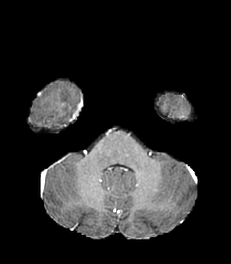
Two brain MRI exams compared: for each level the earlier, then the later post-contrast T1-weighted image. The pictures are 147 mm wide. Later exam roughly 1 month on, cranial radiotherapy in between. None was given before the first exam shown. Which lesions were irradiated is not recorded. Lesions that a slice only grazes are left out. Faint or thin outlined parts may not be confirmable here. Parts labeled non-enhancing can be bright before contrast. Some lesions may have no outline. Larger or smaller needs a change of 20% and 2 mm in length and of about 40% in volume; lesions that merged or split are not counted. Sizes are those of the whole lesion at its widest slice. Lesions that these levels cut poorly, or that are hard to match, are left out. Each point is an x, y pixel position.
Level 1, earlier: no lesion outlined.
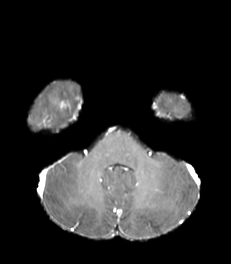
Level 1, later: the lesion in the right temporal lobe was not there before and measures 9 mm.
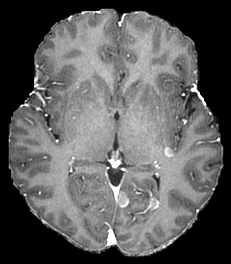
Level 2, earlier: lesion in the left parieto-occipital region, 11 mm, (123, 200); lesion in the left parieto-occipital region, 9 mm, (154, 203); lesion in the left cerebral hemisphere, 8 mm, (168, 152).
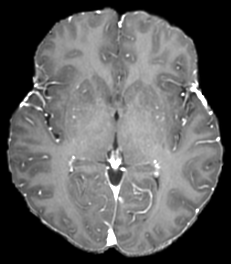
Level 2, later: the lesion in the left parieto-occipital region has shrunk from 11 to 6 mm (volume 0.44 to 0.04 mL), (121, 200); the lesion in the left parieto-occipital region is not outlined any more (9 mm before); the lesion in the left cerebral hemisphere decreased from 8 to 4 mm, (167, 151).
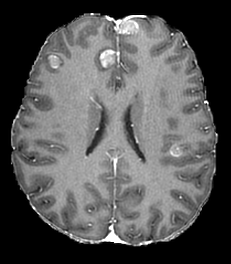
Level 3, earlier: lesion in the left frontal lobe, 12 mm, (130, 27); lesion in the right frontal lobe, 13 mm, (107, 56); lesion in the right frontal lobe, 10 mm, (54, 60).
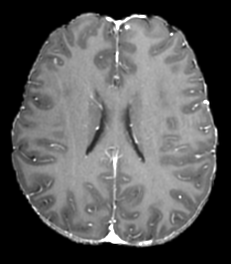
Level 3, later: the lesion in the left frontal lobe has shrunk from 12 to 4 mm (volume 0.79 to 0.03 mL), (127, 27); the lesion in the right frontal lobe has no outline now; it measured 13 mm; the lesion in the right frontal lobe is smaller: 4 mm, previously 10 mm, (55, 60).
Findings: Among the lesions described: four smaller, one new and two no longer outlined.